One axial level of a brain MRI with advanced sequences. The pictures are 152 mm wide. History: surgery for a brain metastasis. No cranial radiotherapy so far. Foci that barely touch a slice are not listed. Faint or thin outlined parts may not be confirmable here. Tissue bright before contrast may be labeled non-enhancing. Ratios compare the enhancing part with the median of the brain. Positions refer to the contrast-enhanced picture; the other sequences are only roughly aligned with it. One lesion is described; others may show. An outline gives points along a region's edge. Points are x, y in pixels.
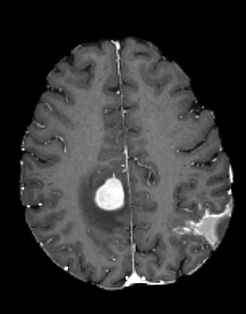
Post-contrast T1-weighted image.
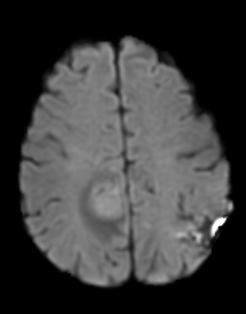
Diffusion-weighted image.
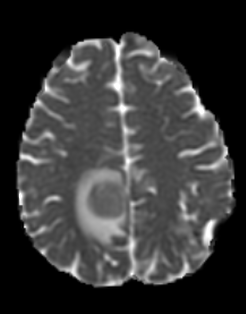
ADC map.
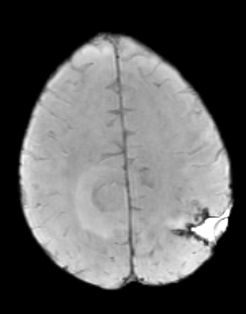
Susceptibility-weighted image.
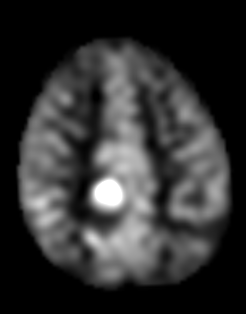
Arterial spin labeling perfusion image.
In the right frontoparietal region there is an enhancing lesion, 23 × 20 mm. Position: outline (112, 175) (116, 175) (122, 182) (122, 187) (125, 190) (125, 206) (120, 210) (107, 212) (95, 205) (94, 196) (95, 191). The ADC of the enhancing part is about 1.3 times that of brain. There is no marked susceptibility signal loss in it. The ASL signal of the enhancing part is about 2.7 times that of brain.